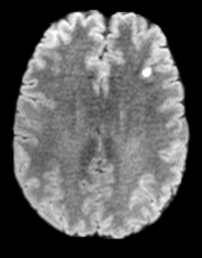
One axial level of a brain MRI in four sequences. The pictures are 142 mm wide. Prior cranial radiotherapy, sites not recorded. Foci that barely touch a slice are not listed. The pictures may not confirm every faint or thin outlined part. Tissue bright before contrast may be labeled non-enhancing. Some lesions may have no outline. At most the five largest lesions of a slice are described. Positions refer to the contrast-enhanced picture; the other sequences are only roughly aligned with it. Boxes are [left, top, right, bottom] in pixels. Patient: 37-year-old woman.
T2 FLAIR image.
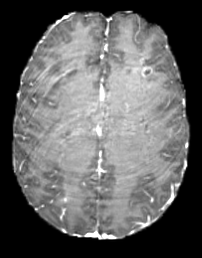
Contrast-enhanced T1-weighted image.
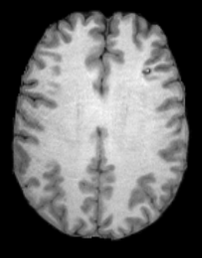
Pre-contrast T1-weighted image.
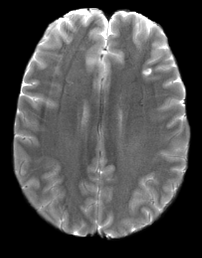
T2-weighted image.
- An enhancing nodule, 10 × 8 mm, lies in the left frontal lobe. A non-enhancing core lies within it. In the picture: box [141, 67, 153, 78].